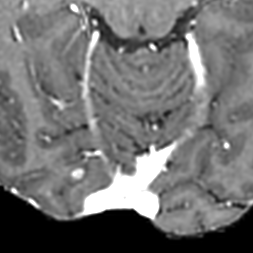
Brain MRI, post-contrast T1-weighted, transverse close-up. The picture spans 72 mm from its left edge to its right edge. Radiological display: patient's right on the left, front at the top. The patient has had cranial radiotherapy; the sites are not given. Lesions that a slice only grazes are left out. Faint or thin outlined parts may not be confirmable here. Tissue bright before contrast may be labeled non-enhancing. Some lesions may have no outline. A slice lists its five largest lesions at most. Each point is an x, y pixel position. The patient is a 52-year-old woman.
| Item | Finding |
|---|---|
| Lesion 1 | enhancing metastasis near the tentorium on the right, 5 mm; (76, 174) |